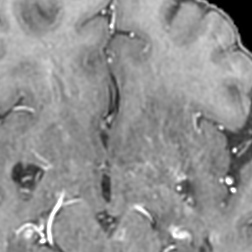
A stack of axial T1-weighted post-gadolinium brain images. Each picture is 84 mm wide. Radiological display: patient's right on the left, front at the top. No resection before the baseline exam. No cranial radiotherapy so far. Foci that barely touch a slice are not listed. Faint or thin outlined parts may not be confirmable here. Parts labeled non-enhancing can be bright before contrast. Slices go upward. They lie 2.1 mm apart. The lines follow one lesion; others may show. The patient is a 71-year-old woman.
Slice 1: the lesion has no outline here.
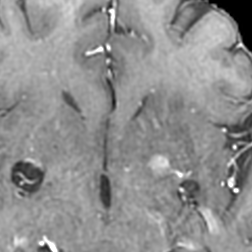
Slice 2: 6 × 5 mm.
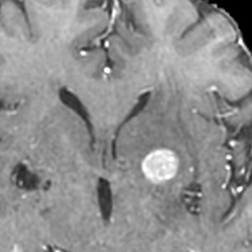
Slice 3: 14 × 12 mm.
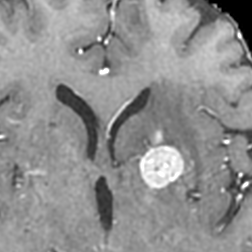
Slice 4: 20 × 16 mm.
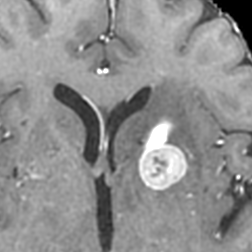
Slice 5: 26 × 17 mm, with a non-enhancing core.
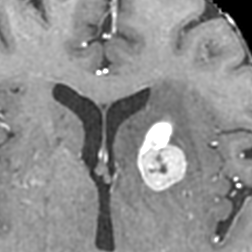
Slice 6: 25 × 18 mm, with a non-enhancing core.
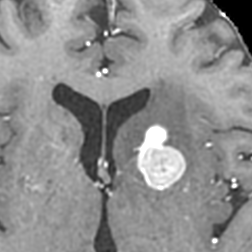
Slice 7: 23 × 17 mm.
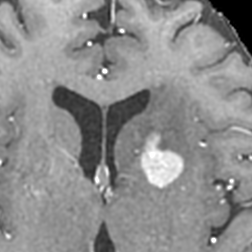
Slice 8: 19 × 15 mm.
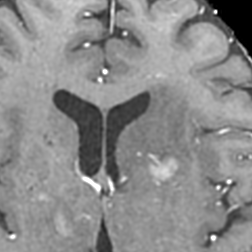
Slice 9: 9 × 7 mm.
The images show an enhancing lesion in the left deep gray matter. It measures 26 × 17 mm in the axial plane and 16 mm in total height, with a volume of 2.9 mL. The non-enhancing core makes up 5% of its volume.